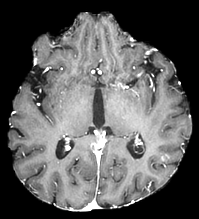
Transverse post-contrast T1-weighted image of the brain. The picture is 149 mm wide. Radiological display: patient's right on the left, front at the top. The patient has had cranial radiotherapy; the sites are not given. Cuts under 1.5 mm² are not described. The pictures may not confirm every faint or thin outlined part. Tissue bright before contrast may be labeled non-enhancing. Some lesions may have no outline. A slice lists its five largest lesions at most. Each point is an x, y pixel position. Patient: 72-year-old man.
Findings: A metastasis, 7 × 5 mm in two parts, lies in the left temporoparietal region. Location in the picture: parts at (162, 158) and (166, 155).
Impression: Enhancing metastasis in the left temporoparietal region.